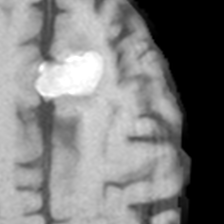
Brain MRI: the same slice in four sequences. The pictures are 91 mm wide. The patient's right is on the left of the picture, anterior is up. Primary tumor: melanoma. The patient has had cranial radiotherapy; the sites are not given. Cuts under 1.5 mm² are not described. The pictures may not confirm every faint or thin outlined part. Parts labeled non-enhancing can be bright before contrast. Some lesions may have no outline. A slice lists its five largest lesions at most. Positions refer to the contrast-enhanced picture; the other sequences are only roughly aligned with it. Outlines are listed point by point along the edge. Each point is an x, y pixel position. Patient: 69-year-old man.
Pre-contrast T1-weighted image.
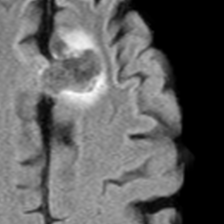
T2 FLAIR image.
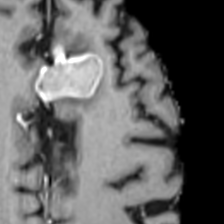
Post-contrast T1-weighted image.
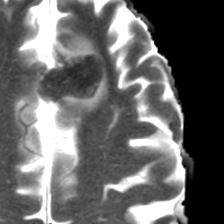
T2-weighted image.
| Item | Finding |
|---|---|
| Lesion 1 | lesion in the left frontal lobe, 31 × 25 mm, with a part labeled non-enhancing, edema 18 × 13 mm beside it; outline 57,44 65,47 66,57 92,51 104,58 103,77 93,96 53,101 39,97 35,90 39,65 53,61 53,48 |